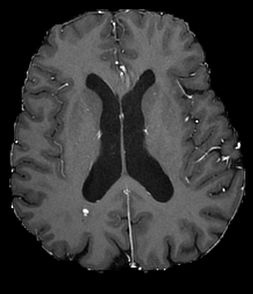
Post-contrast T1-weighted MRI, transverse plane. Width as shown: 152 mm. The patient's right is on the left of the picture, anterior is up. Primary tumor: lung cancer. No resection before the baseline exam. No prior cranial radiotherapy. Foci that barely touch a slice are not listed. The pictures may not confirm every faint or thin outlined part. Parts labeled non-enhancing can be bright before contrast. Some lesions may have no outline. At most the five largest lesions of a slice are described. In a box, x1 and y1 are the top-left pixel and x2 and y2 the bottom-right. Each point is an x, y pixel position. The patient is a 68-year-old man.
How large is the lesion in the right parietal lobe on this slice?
About 5 × 5 mm.
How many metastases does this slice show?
One: 5 × 5 mm in the right parietal lobe.
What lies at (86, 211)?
There is an enhancing metastasis in the right parietal lobe, measuring 5 × 5 mm.